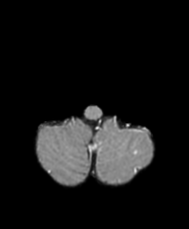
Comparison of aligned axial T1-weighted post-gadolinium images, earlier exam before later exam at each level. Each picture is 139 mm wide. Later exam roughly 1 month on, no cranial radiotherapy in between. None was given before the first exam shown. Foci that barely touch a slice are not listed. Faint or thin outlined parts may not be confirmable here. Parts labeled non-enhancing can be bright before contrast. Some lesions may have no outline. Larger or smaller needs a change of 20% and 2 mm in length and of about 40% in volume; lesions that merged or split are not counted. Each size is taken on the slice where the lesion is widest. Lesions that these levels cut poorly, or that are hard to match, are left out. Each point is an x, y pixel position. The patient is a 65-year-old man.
Level 1, earlier: lesion in the left cerebellar hemisphere, 5 mm, (135, 150).
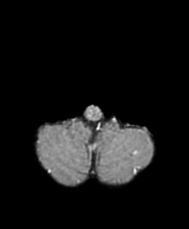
Level 1, later: the lesion in the left cerebellar hemisphere measures 5 mm against 5 mm before (volume 0.02 to 0.03 mL), (135, 152).
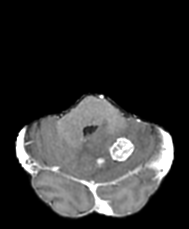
Level 2, earlier: lesion in the left posterior fossa, 21 mm, parts at (123, 147) and (100, 160).
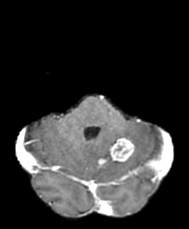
Level 2, later: the lesion in the left posterior fossa has a volume of 3.0 mL, previously 3.2 mL, parts at (123, 148) and (100, 161).
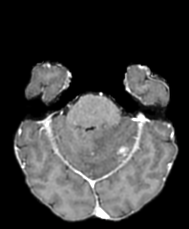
Level 3, earlier: lesion in the cerebellum near the midline, 4 mm, faint, (92, 152).
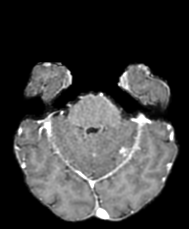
Level 3, later: the lesion in the cerebellum near the midline measures about the same, 4 mm, (93, 154).
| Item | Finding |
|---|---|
| Changes | one stable |